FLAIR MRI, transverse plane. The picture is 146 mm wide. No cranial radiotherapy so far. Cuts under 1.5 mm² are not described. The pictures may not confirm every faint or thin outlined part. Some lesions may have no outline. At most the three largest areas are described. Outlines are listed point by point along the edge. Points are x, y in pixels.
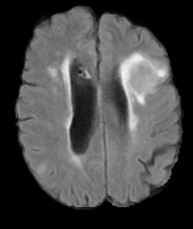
- Bright signal of 40 × 36 mm, edema or treatment change, lies around a 28 × 26 mm lesion in the left frontal lobe. Extent of the bright signal: outline 133,53 142,53 152,59 163,60 166,63 167,67 167,75 159,83 158,80 160,79 161,72 155,65 149,62 148,60 140,60 139,62 135,63 132,66 132,68 129,70 127,77 128,86 137,95 141,96 146,95 144,105 139,104 135,97 132,95 128,95 124,90 123,84 121,83 120,65 128,56.